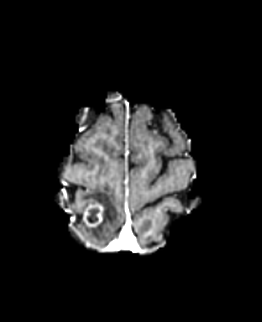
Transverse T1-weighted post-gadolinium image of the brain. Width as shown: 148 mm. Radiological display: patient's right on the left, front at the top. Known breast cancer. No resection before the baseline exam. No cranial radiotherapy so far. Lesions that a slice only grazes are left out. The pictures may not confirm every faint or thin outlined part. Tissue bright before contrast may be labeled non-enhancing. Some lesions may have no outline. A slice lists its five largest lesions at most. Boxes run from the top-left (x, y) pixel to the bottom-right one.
A ring-enhancing metastasis in the right frontoparietal region measures 16 × 12 mm. It enhances as a rim around a non-enhancing center. Position: box (83, 203) to (104, 228).